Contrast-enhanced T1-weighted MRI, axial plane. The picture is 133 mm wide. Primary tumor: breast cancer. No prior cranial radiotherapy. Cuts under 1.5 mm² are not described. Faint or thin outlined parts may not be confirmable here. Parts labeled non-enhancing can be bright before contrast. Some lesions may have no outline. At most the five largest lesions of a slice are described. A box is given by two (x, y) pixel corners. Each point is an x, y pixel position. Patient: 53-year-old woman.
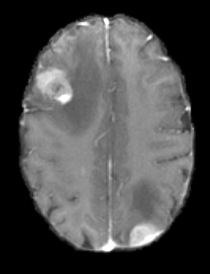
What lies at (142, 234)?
In the left parieto-occipital region there is a metastasis, 22 × 14 mm.
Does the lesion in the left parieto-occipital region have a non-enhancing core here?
No non-enhancing core is outlined in it.